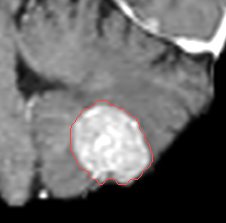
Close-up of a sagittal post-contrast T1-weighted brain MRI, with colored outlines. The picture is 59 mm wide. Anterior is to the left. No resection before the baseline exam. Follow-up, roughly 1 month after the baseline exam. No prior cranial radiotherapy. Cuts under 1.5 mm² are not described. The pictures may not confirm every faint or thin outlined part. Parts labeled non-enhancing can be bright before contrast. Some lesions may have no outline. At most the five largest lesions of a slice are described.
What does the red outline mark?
In the left cerebellar hemisphere there is an enhancing mass, 23 × 20 mm.